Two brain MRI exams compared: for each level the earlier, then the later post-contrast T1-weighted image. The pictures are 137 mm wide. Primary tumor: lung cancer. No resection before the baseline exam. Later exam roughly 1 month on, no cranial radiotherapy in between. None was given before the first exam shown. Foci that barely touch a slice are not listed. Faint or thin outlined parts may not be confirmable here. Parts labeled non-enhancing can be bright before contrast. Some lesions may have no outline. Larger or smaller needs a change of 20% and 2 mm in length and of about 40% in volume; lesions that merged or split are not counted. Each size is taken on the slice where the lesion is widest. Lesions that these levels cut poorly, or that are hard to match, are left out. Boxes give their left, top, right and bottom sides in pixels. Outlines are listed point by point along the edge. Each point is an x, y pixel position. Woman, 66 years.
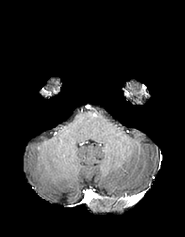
Level 1, earlier: lesion in the brainstem, 4 mm, box left=92, top=113, right=97, bottom=118; lesion in the right cerebellar hemisphere, 3 mm, box left=38, top=147, right=40, bottom=150.
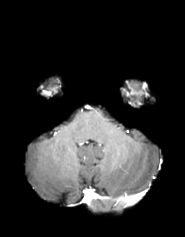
Level 1, later: the lesion in the brainstem is no longer outlined (previously 4 mm); the lesion in the right cerebellar hemisphere is no longer outlined (previously 3 mm).
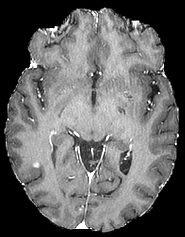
Level 2, earlier: lesion in the right temporal lobe, 6 mm, outline (35, 162) (40, 162) (40, 166) (38, 168) (33, 167); lesion in the right occipital lobe, 3 mm, box left=79, top=208, right=82, bottom=211; lesion in the right occipital lobe, 4 mm, box left=52, top=218, right=56, bottom=221.
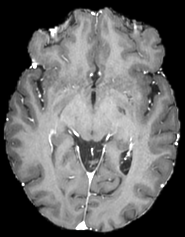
Level 2, later: the lesion in the right temporal lobe is smaller: 2 mm, previously 6 mm (volume 0.04 to 0.003 mL), box left=34, top=164, right=37, bottom=167; the lesion in the right occipital lobe is not outlined any more (3 mm before); the lesion in the right occipital lobe is not outlined any more (4 mm before).
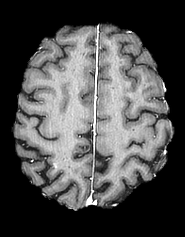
Level 3, earlier: lesion in the right parietal lobe, 5 mm, outline (53, 163) (57, 163) (58, 165) (58, 168) (57, 169) (55, 169).
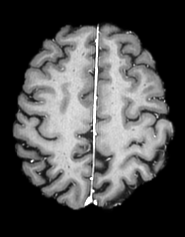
Level 3, later: the lesion in the right parietal lobe is not outlined any more (5 mm before).
{"changes": "one smaller, five no longer outlined"}